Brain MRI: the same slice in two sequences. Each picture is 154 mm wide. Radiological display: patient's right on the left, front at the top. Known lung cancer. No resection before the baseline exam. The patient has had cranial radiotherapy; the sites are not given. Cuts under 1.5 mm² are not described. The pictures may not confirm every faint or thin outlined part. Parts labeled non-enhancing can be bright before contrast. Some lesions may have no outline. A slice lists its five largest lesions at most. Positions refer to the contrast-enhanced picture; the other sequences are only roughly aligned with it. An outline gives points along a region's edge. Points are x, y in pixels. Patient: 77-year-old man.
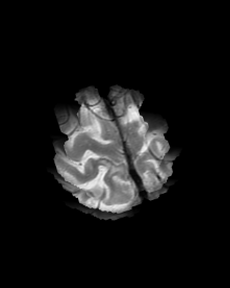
T2-weighted image.
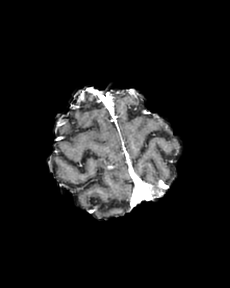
Post-contrast T1-weighted image.
{"lesion 1": "enhancing lesion in the right frontoparietal region, 9 × 5 mm, edema 10 × 6 mm beside it; outline (104, 161) (109, 165) (116, 166) (112, 170) (108, 170)"}